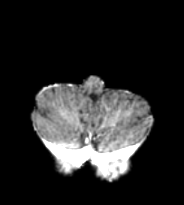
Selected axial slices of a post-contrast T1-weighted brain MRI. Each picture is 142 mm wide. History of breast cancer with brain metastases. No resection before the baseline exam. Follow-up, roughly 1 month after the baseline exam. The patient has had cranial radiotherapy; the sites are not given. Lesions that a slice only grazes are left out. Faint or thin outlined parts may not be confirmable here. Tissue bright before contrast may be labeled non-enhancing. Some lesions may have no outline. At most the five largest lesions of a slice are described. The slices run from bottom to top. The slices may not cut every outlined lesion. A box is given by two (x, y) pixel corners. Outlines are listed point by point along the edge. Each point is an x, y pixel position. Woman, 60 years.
Slice 1: Enhancing nodule in the left cerebellar hemisphere, 4 mm.
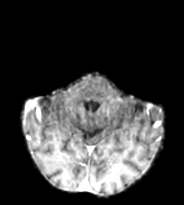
Slice 2: No lesion marked on this slice.
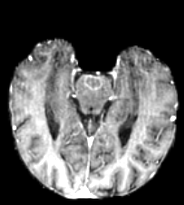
Slice 3: Ring-enhancing metastasis in the brainstem, 16 × 13 mm.
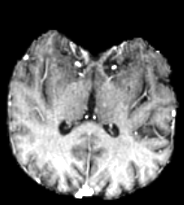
Slice 4: No metastasis is outlined at this level.
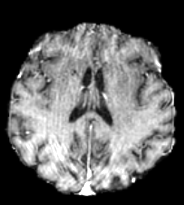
Slice 5: No lesion marked on this slice.
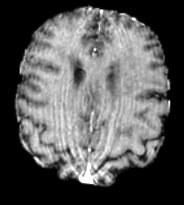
Slice 6: No metastasis recorded here.
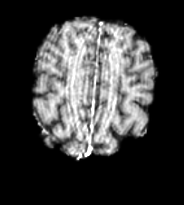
Slice 7: No metastasis recorded here.
- Number of metastases: two; total tumor volume 1.0 mL.
- The largest by volume lies in the brainstem and measures 16 × 13 mm.